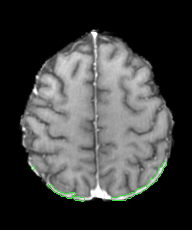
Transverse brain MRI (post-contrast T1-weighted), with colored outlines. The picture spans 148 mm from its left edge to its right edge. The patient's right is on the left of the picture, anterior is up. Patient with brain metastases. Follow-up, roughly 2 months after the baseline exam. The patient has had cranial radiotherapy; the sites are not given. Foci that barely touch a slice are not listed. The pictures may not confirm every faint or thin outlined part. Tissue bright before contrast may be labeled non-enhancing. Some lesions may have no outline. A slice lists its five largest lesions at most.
Green: tumor.
{"lesions on this slice": 2, "lesion 1": "plaque-like enhancing deposit over the right parieto-occipital region, 47 mm from end to end in three parts", "lesion 2": "thin, surface-based enhancing metastasis over the left cerebral hemisphere, 50 mm long and up to 3 mm thick"}